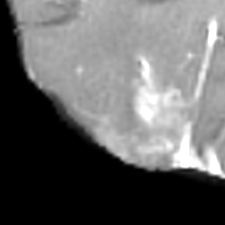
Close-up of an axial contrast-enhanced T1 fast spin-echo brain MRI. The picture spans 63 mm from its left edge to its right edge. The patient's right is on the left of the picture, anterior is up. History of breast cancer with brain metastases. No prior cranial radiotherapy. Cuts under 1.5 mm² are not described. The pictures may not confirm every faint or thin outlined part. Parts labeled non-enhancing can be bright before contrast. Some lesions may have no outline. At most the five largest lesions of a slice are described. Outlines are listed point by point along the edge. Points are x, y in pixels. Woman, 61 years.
Findings: A resection cavity of 9 × 7 mm lies in the right parieto-occipital region. Position: outline 166,119 183,124 181,143 172,149 166,148 166,139 159,127. Enhancement along the surgical cavity in the right parieto-occipital region measures 23 × 13 mm in two parts. In the picture: parts at outline 136,46 146,46 156,56 149,62 133,62 131,53 and outline 142,79 148,79 153,86 164,86 171,81 181,87 184,91 183,111 177,112 172,119 152,119 134,93.
Impression: Enhancing tissue at the cavity margin in the right parieto-occipital region.